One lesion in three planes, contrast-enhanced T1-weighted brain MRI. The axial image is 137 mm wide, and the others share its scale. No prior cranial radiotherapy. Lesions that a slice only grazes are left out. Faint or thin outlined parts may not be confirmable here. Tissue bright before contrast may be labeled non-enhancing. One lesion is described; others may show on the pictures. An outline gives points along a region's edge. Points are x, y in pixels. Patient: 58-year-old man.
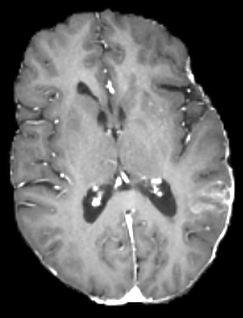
Axial: 26 × 19 mm, outline (213, 180) (223, 180) (230, 188) (230, 195) (225, 197) (226, 200) (230, 197) (229, 206) (220, 215) (193, 215) (188, 208) (188, 195), with a gap at outline (217, 183) (225, 184) (225, 188) (216, 194) (216, 199) (212, 199) (208, 193) (208, 188) (213, 187).
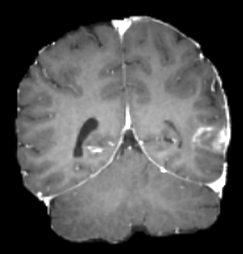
Coronal: 22 × 18 mm, outline (200, 125) (215, 125) (228, 131) (228, 141) (220, 153) (204, 152) (191, 146) (192, 134), with a gap at outline (203, 133) (215, 133) (212, 145) (197, 144).
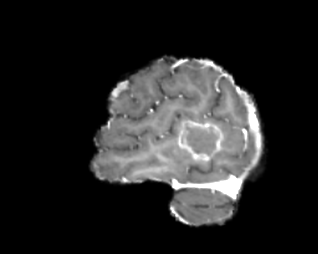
Sagittal: 27 mm long and up to 4 mm thick, outline (184, 120) (199, 120) (202, 122) (216, 123) (224, 133) (224, 141) (221, 144) (220, 152) (210, 161) (204, 162) (207, 159) (206, 156) (208, 154) (214, 152) (216, 139) (219, 135) (214, 128) (203, 127) (197, 123) (188, 123) (184, 127) (184, 134) (182, 137) (184, 144) (190, 145) (195, 152) (203, 155) (203, 158) (200, 159) (202, 160) (195, 161) (185, 149) (180, 149) (178, 146) (180, 124).
The images show enhancing tissue at the cavity margin in the left temporal lobe. It extends over 26 mm in the axial plane and 24 mm in height; volume 3.9 mL.